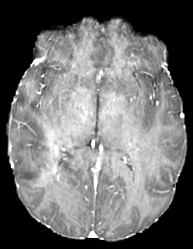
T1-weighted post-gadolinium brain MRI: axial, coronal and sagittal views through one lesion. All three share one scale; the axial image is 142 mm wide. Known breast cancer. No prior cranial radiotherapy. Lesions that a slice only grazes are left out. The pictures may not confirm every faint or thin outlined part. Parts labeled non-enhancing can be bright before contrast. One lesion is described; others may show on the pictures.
Axial: 10 × 10 mm.
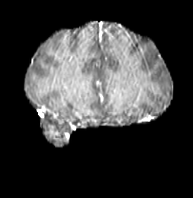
Coronal: 11 × 10 mm, faint.
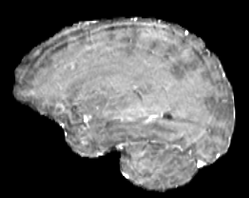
Sagittal: 12 × 8 mm.
The images show a metastasis in the left frontal lobe. Overall size: 10 × 10 mm axially, 8 mm craniocaudally; volume 0.35 mL. About 13% of the lesion does not enhance.